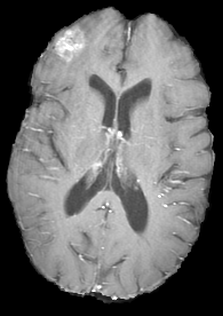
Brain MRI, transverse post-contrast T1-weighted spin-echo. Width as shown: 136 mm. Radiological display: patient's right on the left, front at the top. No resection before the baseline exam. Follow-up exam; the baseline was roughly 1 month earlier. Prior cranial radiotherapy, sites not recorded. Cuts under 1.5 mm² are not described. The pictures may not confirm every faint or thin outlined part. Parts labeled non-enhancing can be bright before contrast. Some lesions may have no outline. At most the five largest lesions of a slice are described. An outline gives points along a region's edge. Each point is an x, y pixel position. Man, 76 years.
A metastasis, 21 × 16 mm, lies in the right frontal lobe. It is partly non-enhancing. In the picture: outline (71, 32) (74, 33) (80, 32) (83, 38) (86, 37) (88, 47) (83, 55) (76, 56) (76, 60) (73, 63) (66, 63) (58, 58) (57, 54) (58, 50) (55, 45) (58, 42) (61, 43) (65, 38) (65, 36).